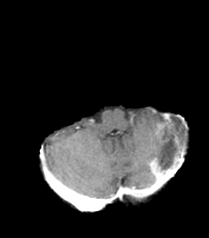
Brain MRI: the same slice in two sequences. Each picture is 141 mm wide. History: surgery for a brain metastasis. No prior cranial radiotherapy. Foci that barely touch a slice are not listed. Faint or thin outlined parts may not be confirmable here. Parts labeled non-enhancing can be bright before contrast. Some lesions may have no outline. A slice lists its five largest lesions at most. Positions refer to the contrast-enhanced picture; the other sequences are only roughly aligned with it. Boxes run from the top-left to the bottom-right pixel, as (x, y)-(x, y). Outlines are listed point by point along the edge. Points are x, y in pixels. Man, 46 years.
Contrast-enhanced T1-weighted image.
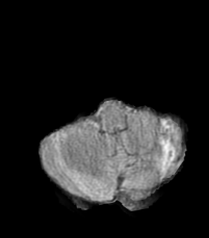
FLAIR image.
- Postoperative cavity in the left cerebellar hemisphere, 39 × 18 mm. Position: parts at outline (153, 164) (155, 164) (155, 166) (161, 174) (161, 179) (160, 180) (156, 178) (155, 173) (151, 168) and box (155, 113)-(180, 171).
- There is enhancement along the surgical cavity in the left cerebellar hemisphere, measuring 16 mm long and up to 4 mm thick. In the picture: outline (155, 157) (158, 158) (158, 164) (161, 166) (161, 174) (154, 165) (152, 167) (152, 168) (155, 172) (156, 177) (159, 181) (155, 179) (155, 177) (149, 168) (149, 163).